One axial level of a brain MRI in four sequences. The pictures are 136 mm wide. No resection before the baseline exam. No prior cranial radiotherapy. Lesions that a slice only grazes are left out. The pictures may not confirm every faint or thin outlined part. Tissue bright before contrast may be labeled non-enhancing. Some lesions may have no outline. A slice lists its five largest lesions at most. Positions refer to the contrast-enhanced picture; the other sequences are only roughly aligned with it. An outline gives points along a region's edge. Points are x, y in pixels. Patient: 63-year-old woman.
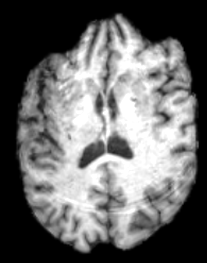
Unenhanced T1-weighted image.
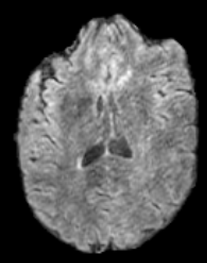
T2 FLAIR image.
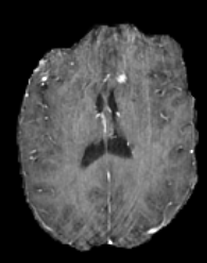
T1-weighted post-gadolinium image.
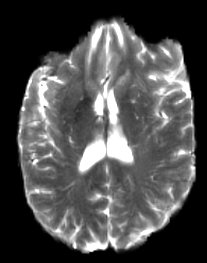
T2-weighted image.
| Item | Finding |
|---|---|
| Lesion 1 | enhancing lesion in the left cerebral hemisphere, 9 × 7 mm, edema 15 × 6 mm beside it; outline 123,71 127,80 125,83 118,83 116,77 |